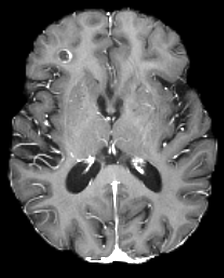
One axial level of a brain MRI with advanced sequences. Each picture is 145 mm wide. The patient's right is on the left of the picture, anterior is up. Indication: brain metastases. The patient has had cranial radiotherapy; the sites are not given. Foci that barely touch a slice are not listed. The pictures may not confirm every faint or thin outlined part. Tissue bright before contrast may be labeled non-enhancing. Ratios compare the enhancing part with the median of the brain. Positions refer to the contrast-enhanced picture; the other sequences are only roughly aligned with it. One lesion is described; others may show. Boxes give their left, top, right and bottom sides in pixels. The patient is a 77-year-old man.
Contrast-enhanced T1-weighted image.
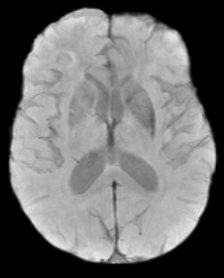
Susceptibility-weighted image.
- In the right frontal lobe there is a centrally non-enhancing metastasis, 11 × 9 mm. It enhances as a rim around a non-enhancing center. Position: box left=57, top=47, right=72, bottom=63.
- There is no marked susceptibility signal loss in it.